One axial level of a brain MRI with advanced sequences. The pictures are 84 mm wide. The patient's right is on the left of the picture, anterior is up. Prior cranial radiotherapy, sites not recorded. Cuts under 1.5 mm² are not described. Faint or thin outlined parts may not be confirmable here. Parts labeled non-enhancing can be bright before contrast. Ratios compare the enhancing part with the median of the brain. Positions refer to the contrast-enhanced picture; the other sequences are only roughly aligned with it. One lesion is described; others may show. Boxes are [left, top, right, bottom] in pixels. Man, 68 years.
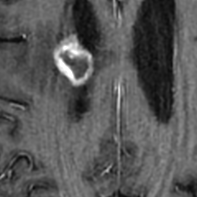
T1-weighted post-gadolinium image.
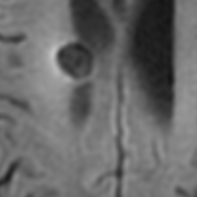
Diffusion-weighted image.
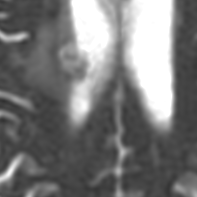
ADC map.
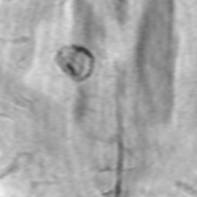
Susceptibility-weighted image.
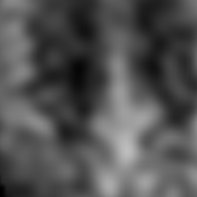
Arterial spin labeling perfusion image.
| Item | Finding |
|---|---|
| Lesion | metastasis in the right cerebral hemisphere, 23 × 17 mm, non-enhancing center; box [54, 34, 94, 87] |
| ADC | ratio 1.4 |
| Perfusion | ratio 0.5 |